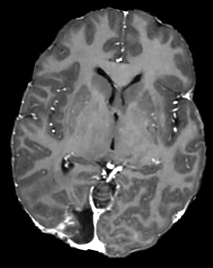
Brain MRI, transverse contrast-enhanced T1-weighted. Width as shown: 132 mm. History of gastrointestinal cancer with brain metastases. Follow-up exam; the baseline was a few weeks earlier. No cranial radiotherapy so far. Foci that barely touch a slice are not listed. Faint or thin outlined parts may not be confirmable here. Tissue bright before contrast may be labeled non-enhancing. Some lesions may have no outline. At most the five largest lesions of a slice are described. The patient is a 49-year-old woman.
- There is a surgical cavity near the tentorium on the right, 28 × 27 mm on this slice.
- There is enhancement along the surgical cavity in the right cerebral hemisphere, measuring 15 × 9 mm in three parts.